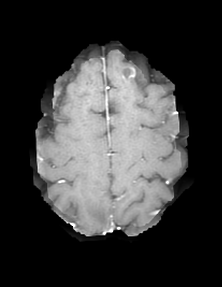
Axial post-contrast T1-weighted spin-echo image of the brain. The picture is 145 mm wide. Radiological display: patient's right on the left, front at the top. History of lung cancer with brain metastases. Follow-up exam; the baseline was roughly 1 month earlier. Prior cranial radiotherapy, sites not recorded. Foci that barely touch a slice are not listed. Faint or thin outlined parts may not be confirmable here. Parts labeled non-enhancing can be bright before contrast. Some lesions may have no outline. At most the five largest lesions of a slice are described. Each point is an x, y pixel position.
Findings: In the left frontal lobe there is a lesion, 11 × 10 mm. Location in the picture: (128, 75). There is a metastatic lesion in the left frontal lobe, measuring 9 × 8 mm. In the picture: (168, 137).
Impression: Multiple brain metastases.